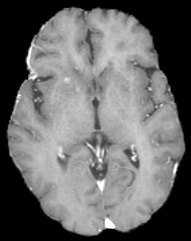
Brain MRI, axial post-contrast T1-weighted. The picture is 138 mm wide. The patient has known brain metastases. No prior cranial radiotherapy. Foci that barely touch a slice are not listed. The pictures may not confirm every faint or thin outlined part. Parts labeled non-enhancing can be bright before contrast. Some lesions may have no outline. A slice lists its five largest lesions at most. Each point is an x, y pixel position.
Findings: A lesion in the right deep gray matter measures 6 × 5 mm. It is faint on this slice. In the picture: (66, 80).
Impression: Lesion in the right deep gray matter.